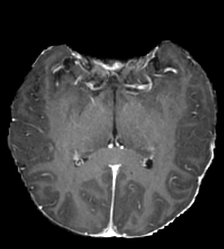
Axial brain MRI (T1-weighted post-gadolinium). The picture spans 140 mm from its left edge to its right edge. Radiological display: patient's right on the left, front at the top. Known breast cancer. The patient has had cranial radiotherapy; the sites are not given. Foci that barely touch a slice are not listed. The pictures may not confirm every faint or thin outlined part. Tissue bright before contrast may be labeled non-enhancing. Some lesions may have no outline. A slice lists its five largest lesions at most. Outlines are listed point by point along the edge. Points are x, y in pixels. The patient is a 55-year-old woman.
Findings: Four lesions are outlined on this slice. There is a sheet-like enhancing lesion over the right parieto-occipital region, measuring 40 mm long and up to 2 mm thick. Its enhancement is faint at this level. Position: outline 31,197 35,197 36,200 38,202 39,206 45,211 46,211 46,212 55,220 59,222 62,225 64,225 66,227 71,227 75,230 78,230 83,235 80,235 70,230 68,230 63,227 56,225 53,222 48,219 48,218 46,217 39,209 38,209 35,203. There is a thin, surface-based enhancing metastasis over the right frontotemporal region, measuring 17 mm long and up to 2 mm thick. Location in the picture: outline 48,47 52,47 52,49 48,52 45,52 44,53 44,56 42,56 41,57 40,60 38,61 34,67 32,66 38,56. A plaque-like enhancing deposit over the paramedian frontal region measures 19 × 6 mm. In the picture: outline 94,61 103,62 109,66 111,66 115,62 120,62 124,65 119,70 105,70 101,66 95,64. There is a plaque-like enhancing deposit over the left cerebral hemisphere, measuring 76 mm from end to end in two parts. Location in the picture: parts at outline 156,229 158,229 157,233 154,233 148,236 139,237 138,238 125,238 125,236 133,236 134,237 136,237 139,235 145,235 146,234 148,234 150,232 152,232 and outline 213,152 215,157 211,161 211,164 207,169 207,172 201,181 201,184 199,186 199,193 191,207 183,214 178,217 176,217 172,223 170,223 163,229 159,229 159,227 165,224 168,220 171,220 176,214 182,211 193,198 193,195 197,189 198,176 201,174 204,170 204,168 209,163 209,159 211,157 211,153.
Impression: Multiple brain metastases.